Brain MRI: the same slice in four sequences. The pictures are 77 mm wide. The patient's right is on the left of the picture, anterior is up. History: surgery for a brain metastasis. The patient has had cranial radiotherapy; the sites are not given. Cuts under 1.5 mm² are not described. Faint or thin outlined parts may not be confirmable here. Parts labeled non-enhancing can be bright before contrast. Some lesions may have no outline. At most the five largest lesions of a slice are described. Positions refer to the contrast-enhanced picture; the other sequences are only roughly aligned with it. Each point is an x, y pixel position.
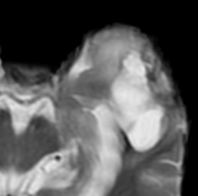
T2-weighted image.
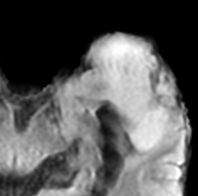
FLAIR image.
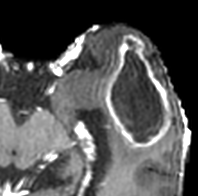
T1-weighted post-gadolinium image.
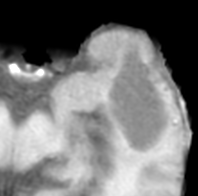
Unenhanced T1-weighted image.
Enhancement along the surgical cavity in the left temporal lobe measures 46 × 25 mm. It enhances as a rim around a non-enhancing center. Bright T2/FLAIR signal (edema or treatment change) of 20 × 11 mm is outlined beside it. Position: (138, 104).